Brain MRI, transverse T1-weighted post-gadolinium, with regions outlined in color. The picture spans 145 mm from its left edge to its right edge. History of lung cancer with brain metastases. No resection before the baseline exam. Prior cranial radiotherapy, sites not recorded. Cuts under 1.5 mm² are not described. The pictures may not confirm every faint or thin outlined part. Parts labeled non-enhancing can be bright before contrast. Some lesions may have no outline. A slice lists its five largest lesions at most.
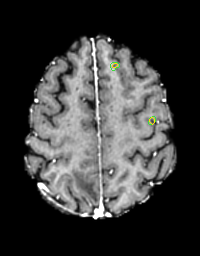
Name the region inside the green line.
There is a faint lesion in the left frontal lobe, measuring 6 × 6 mm. A metastatic lesion, 6 × 4 mm, lies in the left frontal lobe.
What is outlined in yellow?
The non-enhancing core, 4 mm.